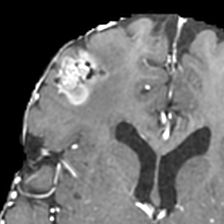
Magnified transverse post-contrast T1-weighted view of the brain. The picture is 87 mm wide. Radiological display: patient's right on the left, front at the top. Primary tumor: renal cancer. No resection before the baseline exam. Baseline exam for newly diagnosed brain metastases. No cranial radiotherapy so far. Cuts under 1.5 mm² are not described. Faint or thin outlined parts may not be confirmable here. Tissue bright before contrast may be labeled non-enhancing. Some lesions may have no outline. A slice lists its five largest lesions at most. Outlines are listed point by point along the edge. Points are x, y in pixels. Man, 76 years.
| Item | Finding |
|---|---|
| Lesion 1 | metastatic lesion in the right frontal lobe, 23 × 21 mm, with a part labeled non-enhancing; outline (83, 50) (90, 52) (99, 66) (105, 67) (110, 76) (105, 81) (99, 81) (92, 88) (90, 98) (77, 106) (66, 102) (57, 92) (52, 86) (52, 77) (60, 68) (64, 56) (76, 55) |